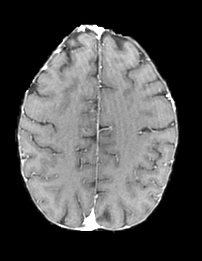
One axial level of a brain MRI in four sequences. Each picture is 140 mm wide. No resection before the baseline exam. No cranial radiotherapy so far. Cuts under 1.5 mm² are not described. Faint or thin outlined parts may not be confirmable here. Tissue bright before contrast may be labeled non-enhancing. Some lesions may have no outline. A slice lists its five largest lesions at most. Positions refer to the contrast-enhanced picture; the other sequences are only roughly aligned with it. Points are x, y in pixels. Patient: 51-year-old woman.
Contrast-enhanced T1-weighted image.
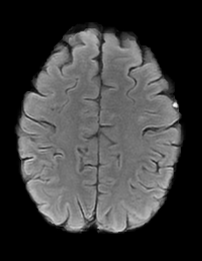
T2 FLAIR image.
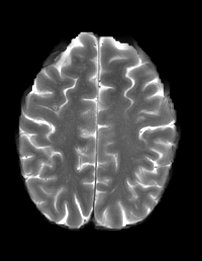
T2-weighted image.
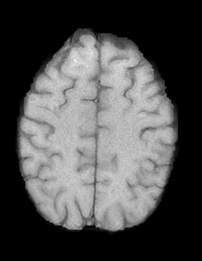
Pre-contrast T1-weighted image.
Findings: There is a metastatic lesion in the right parietal lobe, measuring 5 × 3 mm. A rim of enhancement surrounds a non-enhancing core. In the picture: (22, 151). There is a metastatic lesion in the right frontal lobe, measuring 3 mm. Its enhancement is faint at this level. Location in the picture: (74, 60). A lesion, 7 × 4 mm, lies in the right cerebral hemisphere. No surrounding edema is seen on this slice. In the picture: (85, 130).
Impression: Multiple brain metastases.